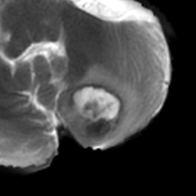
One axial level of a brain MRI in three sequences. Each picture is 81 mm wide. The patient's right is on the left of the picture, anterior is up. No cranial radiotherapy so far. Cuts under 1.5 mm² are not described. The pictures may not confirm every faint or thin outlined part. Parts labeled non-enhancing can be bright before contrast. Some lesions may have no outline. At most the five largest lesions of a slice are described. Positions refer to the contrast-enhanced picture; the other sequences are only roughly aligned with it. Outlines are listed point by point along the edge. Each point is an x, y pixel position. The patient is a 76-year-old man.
T2-weighted image.
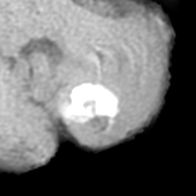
Pre-contrast T1-weighted image.
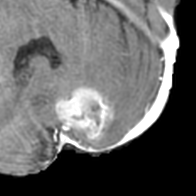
T1-weighted post-gadolinium image.
- There is a metastasis in the left cerebellar hemisphere, measuring 26 × 24 mm. It has a part labeled non-enhancing. T2/FLAIR-bright signal of 15 × 6 mm, in keeping with edema, is outlined beside it. Position: outline (83, 84) (101, 86) (117, 100) (116, 118) (95, 140) (65, 126) (55, 112) (57, 102).